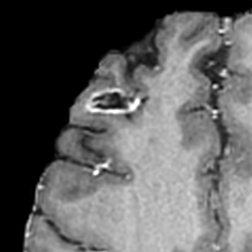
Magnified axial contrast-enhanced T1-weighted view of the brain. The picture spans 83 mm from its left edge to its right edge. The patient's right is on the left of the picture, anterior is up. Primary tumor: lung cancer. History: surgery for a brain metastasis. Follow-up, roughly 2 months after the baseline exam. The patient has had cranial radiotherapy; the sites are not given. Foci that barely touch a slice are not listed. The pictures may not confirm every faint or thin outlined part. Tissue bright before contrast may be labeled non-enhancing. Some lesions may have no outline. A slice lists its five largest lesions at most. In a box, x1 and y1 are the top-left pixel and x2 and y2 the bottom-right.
- There is a surgical cavity in the right frontal lobe, 12 × 6 mm on this slice. Position: box x1=94 y1=92 x2=131 y2=108.
- In the right frontal lobe there is enhancement along the surgical cavity, 19 mm long and up to 4 mm thick. Position: box x1=85 y1=86 x2=141 y2=115.